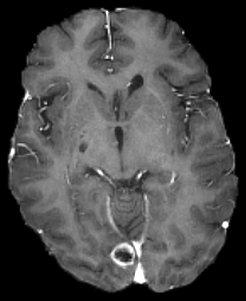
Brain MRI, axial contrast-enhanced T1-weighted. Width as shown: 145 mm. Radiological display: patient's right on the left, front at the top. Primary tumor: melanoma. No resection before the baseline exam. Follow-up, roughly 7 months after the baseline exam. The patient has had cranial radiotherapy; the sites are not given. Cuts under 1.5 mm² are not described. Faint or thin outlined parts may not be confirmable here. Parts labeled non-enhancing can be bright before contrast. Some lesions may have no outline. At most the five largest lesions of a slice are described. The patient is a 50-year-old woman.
- A metastatic lesion, 17 × 15 mm, lies near the tentorium on the right. It is ring-enhancing.